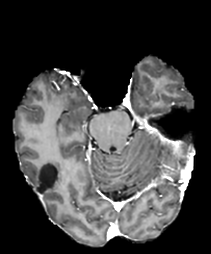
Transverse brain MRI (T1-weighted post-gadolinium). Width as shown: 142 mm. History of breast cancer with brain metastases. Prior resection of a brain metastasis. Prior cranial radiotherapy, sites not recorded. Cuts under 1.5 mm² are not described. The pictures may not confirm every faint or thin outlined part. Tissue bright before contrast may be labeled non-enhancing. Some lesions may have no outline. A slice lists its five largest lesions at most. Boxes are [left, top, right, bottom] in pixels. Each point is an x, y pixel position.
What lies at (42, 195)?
There is enhancement along the surgical cavity in the right temporal lobe, measuring 3 mm.
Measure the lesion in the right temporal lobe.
About 3 mm.